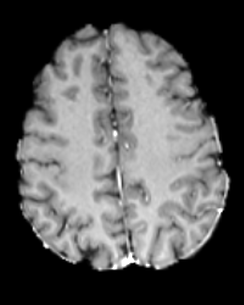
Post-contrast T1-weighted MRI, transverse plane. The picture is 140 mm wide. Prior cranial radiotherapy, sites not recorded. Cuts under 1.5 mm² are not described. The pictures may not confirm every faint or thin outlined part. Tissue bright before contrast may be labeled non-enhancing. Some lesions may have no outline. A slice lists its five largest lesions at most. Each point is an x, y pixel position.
- Two lesions are outlined on this slice.
- A sheet-like enhancing lesion, 28 mm from end to end in two parts, lies on the right. In the picture: parts at (38, 236) and (46, 246).
- Over the left cerebral hemisphere there is a sheet-like enhancing lesion, 84 mm from end to end in two parts. In the picture: parts at (191, 251) and (213, 124).